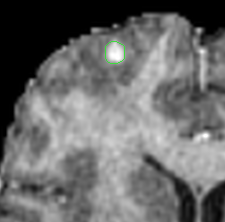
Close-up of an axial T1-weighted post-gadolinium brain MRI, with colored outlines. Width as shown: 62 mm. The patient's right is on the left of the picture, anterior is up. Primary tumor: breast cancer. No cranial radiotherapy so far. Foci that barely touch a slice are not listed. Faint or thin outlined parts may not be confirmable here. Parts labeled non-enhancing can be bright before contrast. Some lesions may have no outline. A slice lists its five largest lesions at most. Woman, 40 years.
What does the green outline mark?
An enhancing nodule in the right frontal lobe measures 6 × 6 mm.